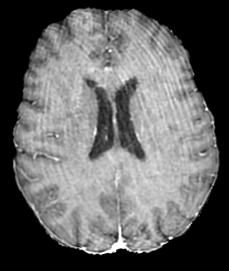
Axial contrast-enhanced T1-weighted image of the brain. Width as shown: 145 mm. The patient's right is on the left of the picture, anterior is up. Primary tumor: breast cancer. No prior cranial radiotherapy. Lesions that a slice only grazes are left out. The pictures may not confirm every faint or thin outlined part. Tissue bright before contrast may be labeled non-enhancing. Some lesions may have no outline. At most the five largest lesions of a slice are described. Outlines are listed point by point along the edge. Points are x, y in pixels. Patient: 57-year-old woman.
- Three lesions are outlined on this slice.
- Over the right parieto-occipital region there is a sheet-like enhancing lesion, 34 mm from end to end in two parts. In the picture: parts at (36, 213) and (52, 235).
- A plaque-like enhancing deposit, 10 mm long and up to 3 mm thick, lies over the left parieto-occipital region. Location in the picture: outline 160,245 162,247 160,247 155,251 152,251 148,253 147,251 150,248 158,247.
- A sheet-like enhancing lesion, 8 × 2 mm, lies over the left parieto-occipital region. Position: (188, 226).